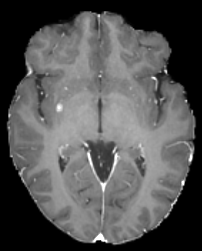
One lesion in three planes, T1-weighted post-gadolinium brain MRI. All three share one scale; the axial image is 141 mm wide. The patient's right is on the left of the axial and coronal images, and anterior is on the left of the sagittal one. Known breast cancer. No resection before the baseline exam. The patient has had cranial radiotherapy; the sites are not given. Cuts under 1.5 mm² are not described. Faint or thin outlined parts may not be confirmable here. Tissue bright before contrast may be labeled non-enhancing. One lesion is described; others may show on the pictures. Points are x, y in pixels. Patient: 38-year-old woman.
Axial: 7 × 6 mm, (59, 107).
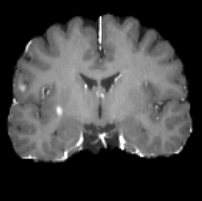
Coronal: 8 × 6 mm, (58, 109).
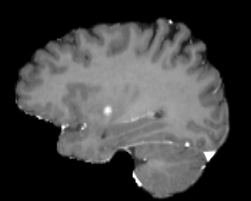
Sagittal: 8 × 7 mm, (107, 111).
{"lesion": "metastasis in the right deep gray matter", "size": "7 × 6 mm axial, 8 mm high, 0.13 mL"}